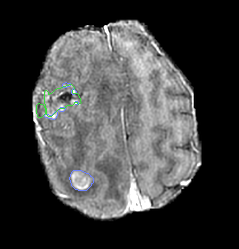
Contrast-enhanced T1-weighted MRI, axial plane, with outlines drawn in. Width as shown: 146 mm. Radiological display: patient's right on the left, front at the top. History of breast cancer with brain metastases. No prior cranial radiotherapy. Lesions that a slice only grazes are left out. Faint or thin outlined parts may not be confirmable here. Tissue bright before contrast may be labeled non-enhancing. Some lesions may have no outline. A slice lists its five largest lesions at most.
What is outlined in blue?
Enhancement along the surgical cavity, 13 × 5 mm in two parts, lies in the right frontal lobe. Enhancement along the surgical cavity in the right frontal lobe measures 9 × 4 mm in two parts. In the right frontoparietal region there is an enhancing metastasis, 14 × 12 mm. Enhancement along the surgical cavity in the right frontal lobe measures 2 mm.
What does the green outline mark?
There is a surgical cavity in the right frontal lobe, 24 × 22 mm on this slice.